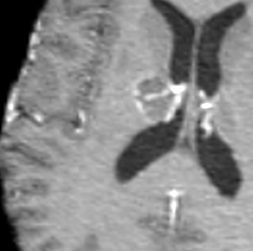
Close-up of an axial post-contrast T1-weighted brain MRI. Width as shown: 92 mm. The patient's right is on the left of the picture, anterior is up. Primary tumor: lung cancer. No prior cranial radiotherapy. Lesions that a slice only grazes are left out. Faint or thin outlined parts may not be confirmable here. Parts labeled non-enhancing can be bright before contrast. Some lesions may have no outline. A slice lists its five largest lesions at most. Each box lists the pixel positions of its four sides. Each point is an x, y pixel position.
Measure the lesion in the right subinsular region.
About 20 × 18 mm.
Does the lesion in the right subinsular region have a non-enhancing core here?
Yes, a non-enhancing core is outlined in it.
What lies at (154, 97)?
In the right subinsular region there is a ring-enhancing metastasis, 20 × 18 mm. It is ring-enhancing.